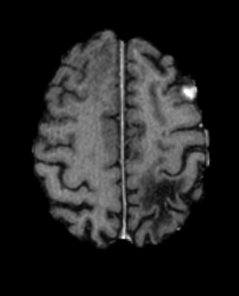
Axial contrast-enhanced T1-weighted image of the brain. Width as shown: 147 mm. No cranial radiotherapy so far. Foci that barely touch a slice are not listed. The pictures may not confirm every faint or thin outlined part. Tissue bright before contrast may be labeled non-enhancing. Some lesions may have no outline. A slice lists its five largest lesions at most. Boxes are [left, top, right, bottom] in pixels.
In the left frontal lobe there is an enhancing nodule, 10 × 10 mm. In the picture: box [182, 85, 197, 100].